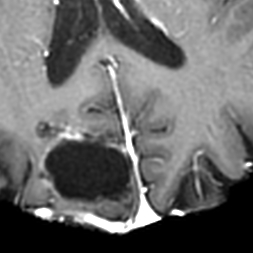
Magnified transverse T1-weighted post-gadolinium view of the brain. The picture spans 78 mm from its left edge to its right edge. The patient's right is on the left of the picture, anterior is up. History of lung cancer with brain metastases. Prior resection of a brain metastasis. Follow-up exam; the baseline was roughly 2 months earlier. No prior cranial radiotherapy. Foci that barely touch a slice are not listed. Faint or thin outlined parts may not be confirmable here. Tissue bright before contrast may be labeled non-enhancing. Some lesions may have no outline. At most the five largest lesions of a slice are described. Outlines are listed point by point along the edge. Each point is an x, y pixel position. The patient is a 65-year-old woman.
A resection cavity of 28 × 23 mm lies in the right parieto-occipital region. Position: outline 63,135 115,142 128,157 128,195 83,207 53,200 41,161. In the right parieto-occipital region there is enhancing tissue at the cavity margin, 7 × 5 mm. Location in the picture: outline 67,125 72,125 81,134 81,140 66,136 62,139 58,138 58,133 63,131.